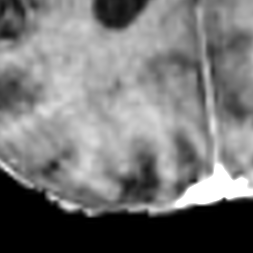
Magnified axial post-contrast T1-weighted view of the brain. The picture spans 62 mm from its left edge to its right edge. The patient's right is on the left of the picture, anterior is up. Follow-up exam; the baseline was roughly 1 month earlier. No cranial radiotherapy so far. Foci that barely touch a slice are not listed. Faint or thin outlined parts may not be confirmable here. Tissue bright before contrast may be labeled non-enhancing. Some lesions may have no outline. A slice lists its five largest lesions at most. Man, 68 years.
In the right parieto-occipital region there is a metastasis, 6 × 4 mm.